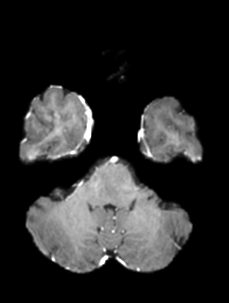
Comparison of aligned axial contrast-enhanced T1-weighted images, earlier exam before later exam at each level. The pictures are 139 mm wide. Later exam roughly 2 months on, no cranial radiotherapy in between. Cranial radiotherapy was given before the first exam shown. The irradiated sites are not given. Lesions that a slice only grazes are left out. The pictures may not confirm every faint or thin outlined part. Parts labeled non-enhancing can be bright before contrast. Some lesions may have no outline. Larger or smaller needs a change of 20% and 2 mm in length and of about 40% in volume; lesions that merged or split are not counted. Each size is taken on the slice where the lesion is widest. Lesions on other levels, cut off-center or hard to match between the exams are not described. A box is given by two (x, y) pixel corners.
Level 1, earlier: no lesion outlined.
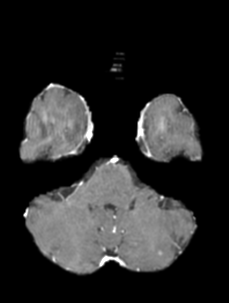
Level 1, later: the lesion in the left cerebellar hemisphere was not there before and measures 4 mm, box (157, 249)-(163, 255).
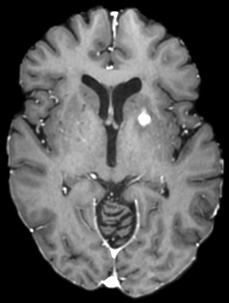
Level 2, earlier: lesion in the left deep gray matter, 13 mm.
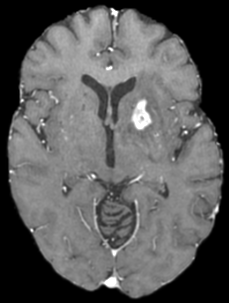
Level 2, later: the lesion in the left deep gray matter is larger: 21 mm, previously 13 mm.
Among the lesions described: one larger and one new.